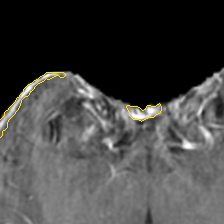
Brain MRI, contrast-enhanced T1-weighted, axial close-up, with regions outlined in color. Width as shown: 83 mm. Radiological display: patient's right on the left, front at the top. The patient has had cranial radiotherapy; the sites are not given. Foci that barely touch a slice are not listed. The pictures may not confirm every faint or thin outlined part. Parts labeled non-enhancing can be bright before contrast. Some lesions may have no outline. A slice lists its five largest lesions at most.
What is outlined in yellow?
Over the right cerebral hemisphere there is a plaque-like enhancing deposit, 33 mm long and up to 3 mm thick in the part shown. A sheet-like enhancing lesion, 13 mm long and up to 4 mm thick, lies over the paramedian frontal region.